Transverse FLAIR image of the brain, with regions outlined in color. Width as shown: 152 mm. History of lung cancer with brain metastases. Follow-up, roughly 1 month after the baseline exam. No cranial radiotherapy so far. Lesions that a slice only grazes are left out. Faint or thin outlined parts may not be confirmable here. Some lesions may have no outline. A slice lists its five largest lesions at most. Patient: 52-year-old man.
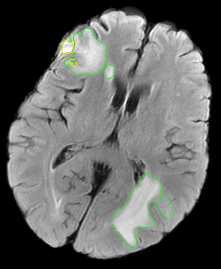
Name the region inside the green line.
Edema, covering 15.2 cm² of this slice.
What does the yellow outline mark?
In the right fronto-insular region there is outlined tumor tissue, 18 × 11 mm in two parts.